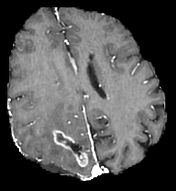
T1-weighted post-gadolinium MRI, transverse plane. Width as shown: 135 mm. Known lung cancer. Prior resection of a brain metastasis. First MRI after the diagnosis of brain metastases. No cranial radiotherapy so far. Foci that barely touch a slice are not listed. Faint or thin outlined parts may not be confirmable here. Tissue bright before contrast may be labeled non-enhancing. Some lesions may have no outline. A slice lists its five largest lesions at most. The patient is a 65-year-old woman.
A resection cavity of 24 × 9 mm lies in the right parieto-occipital region. There is enhancing tissue at the cavity margin in the right frontoparietal region, measuring 38 mm long and up to 10 mm thick.